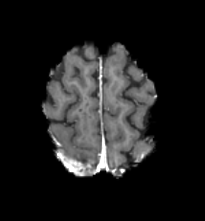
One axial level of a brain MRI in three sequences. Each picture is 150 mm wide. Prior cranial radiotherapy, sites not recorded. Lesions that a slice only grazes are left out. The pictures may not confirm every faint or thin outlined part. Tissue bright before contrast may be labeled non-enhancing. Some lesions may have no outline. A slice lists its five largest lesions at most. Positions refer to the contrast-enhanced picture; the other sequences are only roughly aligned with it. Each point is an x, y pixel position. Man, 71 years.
Post-contrast T1-weighted image.
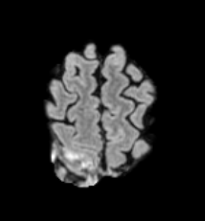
T2 FLAIR image.
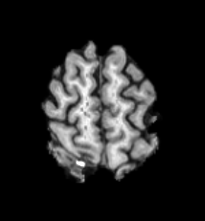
Unenhanced T1-weighted image.
Postoperative cavity in the right frontoparietal region, 8 × 5 mm. T2/FLAIR-bright signal of 24 × 14 mm, edema or treatment change, borders it. Position: (79, 163). Enhancement along the surgical cavity over the right frontoparietal region measures 16 mm long and up to 5 mm thick. The bright signal around the cavity reaches it. In the picture: (73, 163).